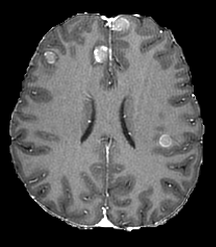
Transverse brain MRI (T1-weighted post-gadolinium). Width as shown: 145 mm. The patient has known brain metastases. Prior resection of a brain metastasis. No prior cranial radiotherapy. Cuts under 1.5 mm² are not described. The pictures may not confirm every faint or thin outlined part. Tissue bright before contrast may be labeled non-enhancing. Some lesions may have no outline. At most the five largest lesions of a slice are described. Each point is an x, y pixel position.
Four lesions are outlined on this slice. An enhancing metastasis, 10 × 8 mm, lies in the right frontal lobe. Position: (50, 57). An enhancing lesion in the right frontal lobe measures 13 × 10 mm. In the picture: (100, 51). There is a metastasis in the left frontal lobe, measuring 12 × 10 mm. In the picture: (121, 24). An enhancing nodule, 10 × 9 mm, lies in the left frontoparietal region. Position: (165, 141).